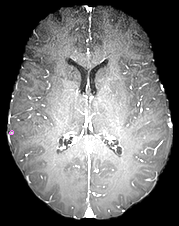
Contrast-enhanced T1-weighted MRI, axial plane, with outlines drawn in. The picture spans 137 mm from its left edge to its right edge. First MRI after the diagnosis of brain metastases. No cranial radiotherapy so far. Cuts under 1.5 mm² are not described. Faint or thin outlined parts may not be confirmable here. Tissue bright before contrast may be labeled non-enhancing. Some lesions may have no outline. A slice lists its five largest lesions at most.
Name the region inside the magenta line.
There is an enhancing nodule in the right temporoparietal region, measuring 3 mm.